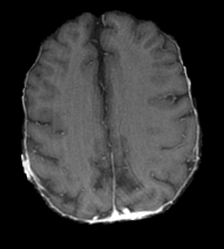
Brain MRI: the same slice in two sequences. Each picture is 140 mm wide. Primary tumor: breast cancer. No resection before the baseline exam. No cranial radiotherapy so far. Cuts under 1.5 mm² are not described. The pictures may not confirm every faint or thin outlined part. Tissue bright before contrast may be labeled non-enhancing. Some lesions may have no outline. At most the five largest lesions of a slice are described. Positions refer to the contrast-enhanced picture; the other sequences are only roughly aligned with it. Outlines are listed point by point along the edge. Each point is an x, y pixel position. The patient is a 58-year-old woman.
Contrast-enhanced T1-weighted image.
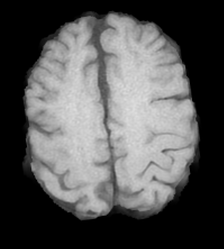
Unenhanced T1-weighted image.
A sheet-like enhancing lesion, 18 mm long and up to 5 mm thick, lies over the right parietal region. In the picture: outline (21, 155) (24, 156) (24, 158) (26, 160) (29, 157) (30, 168) (34, 173) (34, 175) (32, 175) (30, 177) (31, 182) (28, 181) (28, 179) (25, 174) (25, 170) (22, 166).